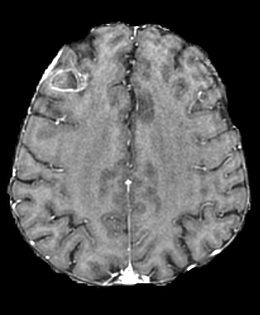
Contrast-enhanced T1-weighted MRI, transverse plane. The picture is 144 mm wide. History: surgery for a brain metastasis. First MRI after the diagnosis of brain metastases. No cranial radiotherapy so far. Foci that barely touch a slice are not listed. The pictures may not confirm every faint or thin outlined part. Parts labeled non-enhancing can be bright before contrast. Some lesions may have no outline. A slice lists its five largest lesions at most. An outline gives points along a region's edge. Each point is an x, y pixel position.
There is a surgical cavity in the right frontal lobe, 16 × 10 mm on this slice. Position: outline (69, 71) (74, 72) (78, 78) (82, 78) (81, 84) (76, 89) (61, 89) (57, 87) (53, 82) (55, 77). In the right frontal lobe there is enhancing tissue at the cavity margin, 22 mm long and up to 4 mm thick. Location in the picture: outline (69, 67) (87, 75) (86, 88) (81, 92) (55, 92) (49, 87) (52, 73), leaving out outline (69, 71) (74, 72) (74, 74) (78, 78) (82, 79) (81, 84) (77, 88) (57, 87) (54, 83) (55, 77).